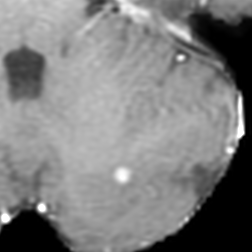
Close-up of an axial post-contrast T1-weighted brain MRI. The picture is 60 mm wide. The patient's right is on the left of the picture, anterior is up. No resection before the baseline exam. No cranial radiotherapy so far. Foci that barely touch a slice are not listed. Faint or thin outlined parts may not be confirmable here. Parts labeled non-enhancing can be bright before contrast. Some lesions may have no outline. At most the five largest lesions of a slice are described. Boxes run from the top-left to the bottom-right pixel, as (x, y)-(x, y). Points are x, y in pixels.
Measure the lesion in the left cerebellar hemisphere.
About 4 mm.
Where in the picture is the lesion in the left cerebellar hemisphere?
Box (114, 167)-(129, 183).